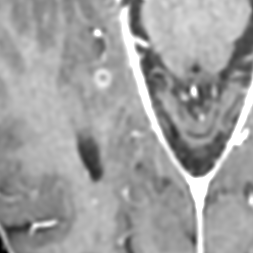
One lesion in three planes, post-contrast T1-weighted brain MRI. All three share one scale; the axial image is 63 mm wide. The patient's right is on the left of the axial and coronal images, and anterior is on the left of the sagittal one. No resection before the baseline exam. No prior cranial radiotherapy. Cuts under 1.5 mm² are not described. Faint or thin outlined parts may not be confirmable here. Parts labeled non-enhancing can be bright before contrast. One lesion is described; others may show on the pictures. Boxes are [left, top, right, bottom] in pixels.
Axial: 6 × 6 mm, box [92, 66, 114, 92].
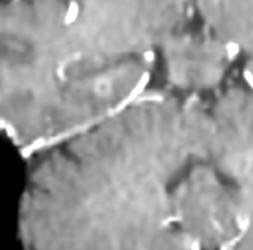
Coronal: 6 × 6 mm, box [92, 78, 114, 98].
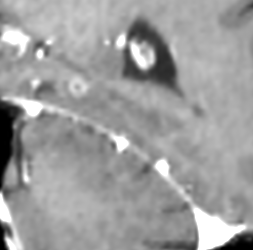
Sagittal: 7 × 5 mm, box [66, 78, 92, 98].
- There is an enhancing metastasis in the right temporal lobe.
- Overall size: 6 × 6 mm axially, 5 mm craniocaudally; volume 0.10 mL.